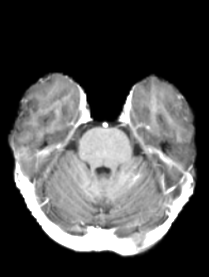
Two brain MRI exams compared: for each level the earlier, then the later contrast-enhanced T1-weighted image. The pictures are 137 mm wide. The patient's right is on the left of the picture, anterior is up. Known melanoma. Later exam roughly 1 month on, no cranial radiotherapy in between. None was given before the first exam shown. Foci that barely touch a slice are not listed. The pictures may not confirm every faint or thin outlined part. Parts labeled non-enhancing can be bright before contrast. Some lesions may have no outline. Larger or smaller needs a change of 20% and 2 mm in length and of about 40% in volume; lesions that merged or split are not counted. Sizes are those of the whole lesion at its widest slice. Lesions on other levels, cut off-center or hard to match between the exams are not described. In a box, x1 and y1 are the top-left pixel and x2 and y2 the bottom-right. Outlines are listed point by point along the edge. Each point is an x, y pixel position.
Level 1, earlier: lesion in the left temporal lobe, 4 mm, faint, box x1=183 y1=115 x2=189 y2=120.
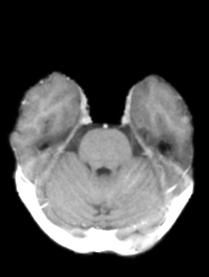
Level 1, later: the lesion in the left temporal lobe has grown from 4 to 7 mm (volume 0.03 to 0.17 mL), outline 181,116 187,116 190,118 190,121 186,123 181,123 180,122.
Outlined metastases on the whole exam: one earlier, one now. Their volume is 0.17 mL, previously 0.03 mL. Among the lesions described: one larger.